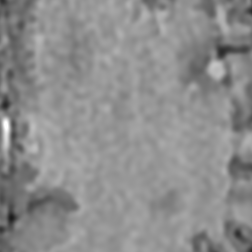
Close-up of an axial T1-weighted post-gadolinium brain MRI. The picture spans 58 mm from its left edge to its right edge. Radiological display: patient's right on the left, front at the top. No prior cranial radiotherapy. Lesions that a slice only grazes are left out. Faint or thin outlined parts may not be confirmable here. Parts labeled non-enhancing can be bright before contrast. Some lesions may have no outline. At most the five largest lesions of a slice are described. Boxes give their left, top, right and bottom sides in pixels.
{"lesion 1": "faint lesion in the left frontoparietal region, 4 mm; box left=187, top=81, right=199, bottom=93", "lesion 2": "enhancing lesion in the left frontoparietal region, 6 × 5 mm; box left=205, top=57, right=226, bottom=81"}